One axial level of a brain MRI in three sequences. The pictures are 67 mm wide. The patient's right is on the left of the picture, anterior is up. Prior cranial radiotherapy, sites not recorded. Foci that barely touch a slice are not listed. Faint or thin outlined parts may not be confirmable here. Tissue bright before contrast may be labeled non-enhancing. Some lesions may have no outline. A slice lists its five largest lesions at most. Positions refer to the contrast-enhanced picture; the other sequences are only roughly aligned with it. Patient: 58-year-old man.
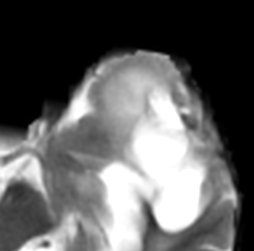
T2-weighted image.
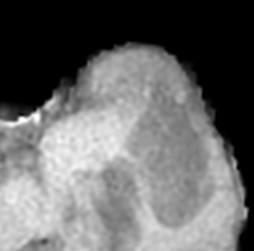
Unenhanced T1-weighted image.
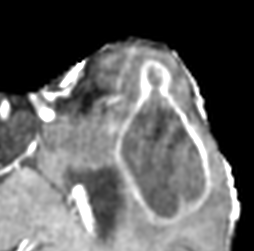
Contrast-enhanced T1-weighted image.
Enhancing tissue at the cavity margin, 45 × 26 mm, lies in the left temporal lobe. It is partly non-enhancing. Bright T2/FLAIR signal (edema or treatment change) of 26 × 12 mm is outlined beside it.